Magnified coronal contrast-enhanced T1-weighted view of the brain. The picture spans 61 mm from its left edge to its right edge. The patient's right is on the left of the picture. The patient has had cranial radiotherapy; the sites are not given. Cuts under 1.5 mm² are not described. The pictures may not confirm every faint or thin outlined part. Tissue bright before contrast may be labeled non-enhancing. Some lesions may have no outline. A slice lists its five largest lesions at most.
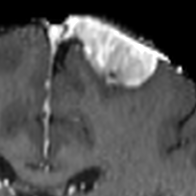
There is an enhancing lesion in the left frontoparietal region, measuring 32 × 18 mm.